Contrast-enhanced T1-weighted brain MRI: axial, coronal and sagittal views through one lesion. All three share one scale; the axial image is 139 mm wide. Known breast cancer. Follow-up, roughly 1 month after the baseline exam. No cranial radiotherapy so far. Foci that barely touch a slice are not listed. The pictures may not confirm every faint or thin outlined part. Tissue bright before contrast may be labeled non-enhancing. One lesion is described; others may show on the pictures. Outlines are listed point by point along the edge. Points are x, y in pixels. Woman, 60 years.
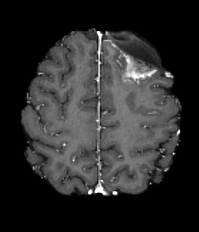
Axial: 26 mm long and up to 6 mm thick, outline 125,55 130,55 131,57 131,60 128,62 127,65 128,70 134,75 141,75 142,77 144,77 148,73 148,71 157,70 151,77 141,78 137,81 136,80 130,81 126,80 124,81 124,79 121,77 121,73 125,70.
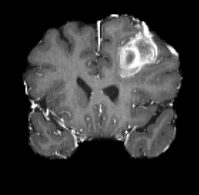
Coronal: 28 mm long and up to 7 mm thick, outline 141,31 150,32 150,34 153,35 151,38 153,39 155,44 157,45 158,48 158,54 157,56 155,56 154,54 154,51 151,48 152,48 153,47 150,45 148,45 148,43 146,41 141,41 139,39 138,41 132,41 130,43 130,45 128,45 125,47 122,47 121,49 118,50 118,47 129,41 131,38.
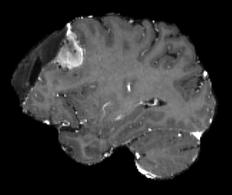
Sagittal: 20 mm long and up to 5 mm thick, outline 67,30 71,30 72,32 77,35 78,38 77,39 78,44 83,47 84,49 84,53 83,51 80,49 78,49 78,47 76,45 75,45 75,43 72,40 70,40 69,38 67,38 67,36 65,34 67,33.
Findings: There is enhancing tissue at the cavity margin in the left frontal lobe. It extends over 26 mm in the axial plane and 20 mm in height; volume 1.1 mL.